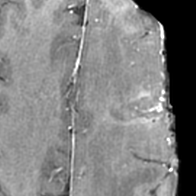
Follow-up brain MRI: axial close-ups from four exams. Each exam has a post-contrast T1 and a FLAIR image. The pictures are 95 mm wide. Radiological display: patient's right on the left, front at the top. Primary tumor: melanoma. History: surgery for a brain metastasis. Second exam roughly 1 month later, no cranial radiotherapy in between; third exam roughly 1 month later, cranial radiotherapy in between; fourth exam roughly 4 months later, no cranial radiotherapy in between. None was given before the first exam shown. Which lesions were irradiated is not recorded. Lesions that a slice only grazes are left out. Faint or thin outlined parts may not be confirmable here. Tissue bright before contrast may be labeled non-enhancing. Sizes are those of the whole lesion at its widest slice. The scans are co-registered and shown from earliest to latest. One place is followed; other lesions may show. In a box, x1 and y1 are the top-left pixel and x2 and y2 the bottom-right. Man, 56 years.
First exam: 7 × 4 mm, 0.05 mL, box x1=136 y1=91 x2=151 y2=99.
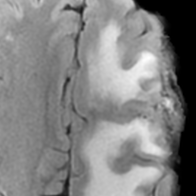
First exam, FLAIR: edema 44 × 37 mm at this level, 8.5 mL in all.
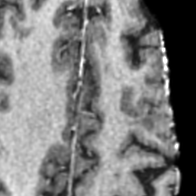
Second exam: no lesion outlined at this place.
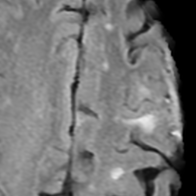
Second exam, FLAIR image.
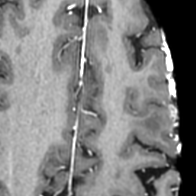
Third exam: no lesion outlined at this place.
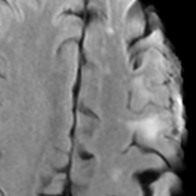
Third exam, FLAIR image.
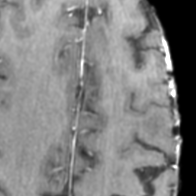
Fourth exam: no lesion outlined at this place.
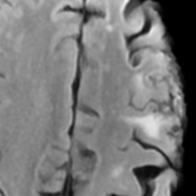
Fourth exam, FLAIR image.
- The images follow enhancement along the surgical cavity in the left frontal lobe.
- On the second exam, it is not outlined any more (7 mm before).
- On the third exam, it still has no outline.
- On the fourth exam, it still has no outline.